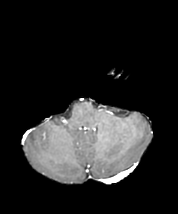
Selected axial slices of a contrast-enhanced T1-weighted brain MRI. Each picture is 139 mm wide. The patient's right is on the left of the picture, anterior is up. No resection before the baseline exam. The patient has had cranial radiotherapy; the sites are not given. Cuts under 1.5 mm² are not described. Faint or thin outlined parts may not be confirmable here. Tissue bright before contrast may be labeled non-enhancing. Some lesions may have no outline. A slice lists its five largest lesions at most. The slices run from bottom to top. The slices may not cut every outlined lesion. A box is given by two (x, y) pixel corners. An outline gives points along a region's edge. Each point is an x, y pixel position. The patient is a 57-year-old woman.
Slice 1: No metastasis is outlined at this level.
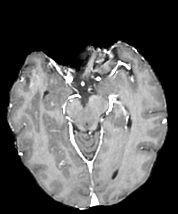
Slice 2: Faint lesion in the right temporo-occipital region, 8 × 5 mm, box (59, 159)-(66, 168).
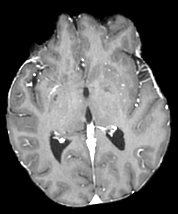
Slice 3: No metastasis recorded here.
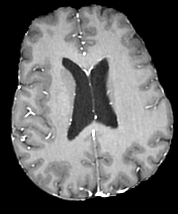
Slice 4: No metastasis recorded here.
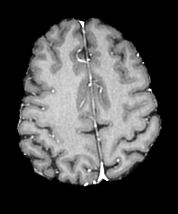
Slice 5: No metastasis recorded here.
Findings: One metastasis of 8 × 5 mm (0.05 mL) lies in the right temporo-occipital region.